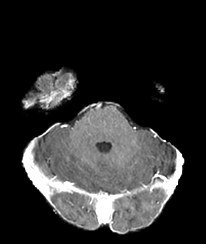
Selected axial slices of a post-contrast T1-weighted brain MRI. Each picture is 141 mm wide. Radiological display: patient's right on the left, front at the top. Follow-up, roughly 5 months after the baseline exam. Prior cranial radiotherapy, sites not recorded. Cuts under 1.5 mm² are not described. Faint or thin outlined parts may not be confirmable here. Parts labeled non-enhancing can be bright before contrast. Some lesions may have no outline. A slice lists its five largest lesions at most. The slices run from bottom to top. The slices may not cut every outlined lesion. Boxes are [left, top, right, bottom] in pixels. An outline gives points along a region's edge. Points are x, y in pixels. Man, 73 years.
Slice 1: No lesion marked on this slice.
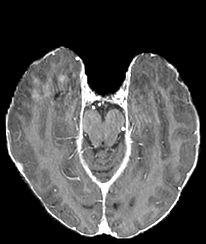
Slice 2: No lesion marked on this slice.
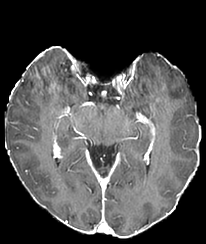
Slice 3: Enhancing lesion in the left cerebral hemisphere, 11 × 6 mm, outline 136,112 145,115 148,118 148,123 143,124 137,120 135,114.
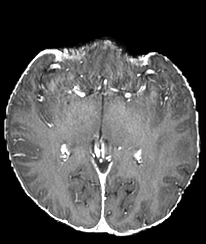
Slice 4: No lesion marked on this slice.
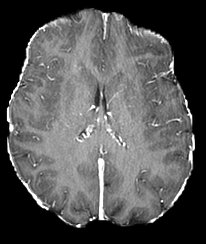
Slice 5: No lesion marked on this slice.
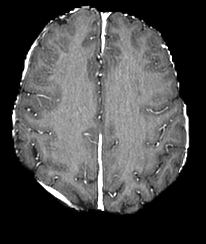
Slice 6: No metastasis recorded here.
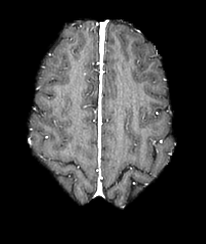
Slice 7: Metastasis in the right frontal lobe, 2 mm, box [84, 73, 87, 76].
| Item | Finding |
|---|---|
| Metastases | 2, total 0.13 mL |
| Largest by volume | 11 × 6 mm in the left cerebral hemisphere |